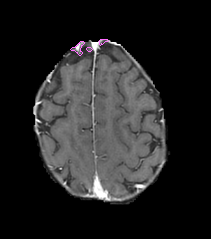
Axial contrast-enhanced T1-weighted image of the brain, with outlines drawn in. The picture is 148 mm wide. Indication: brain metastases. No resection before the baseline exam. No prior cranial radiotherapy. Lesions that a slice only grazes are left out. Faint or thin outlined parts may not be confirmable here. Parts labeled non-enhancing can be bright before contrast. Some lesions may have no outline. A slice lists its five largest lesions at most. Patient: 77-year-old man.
Magenta: tumor.
There is a thin, surface-based enhancing metastasis over the paramedian frontal region, measuring 27 mm from end to end in three parts.